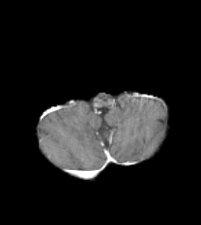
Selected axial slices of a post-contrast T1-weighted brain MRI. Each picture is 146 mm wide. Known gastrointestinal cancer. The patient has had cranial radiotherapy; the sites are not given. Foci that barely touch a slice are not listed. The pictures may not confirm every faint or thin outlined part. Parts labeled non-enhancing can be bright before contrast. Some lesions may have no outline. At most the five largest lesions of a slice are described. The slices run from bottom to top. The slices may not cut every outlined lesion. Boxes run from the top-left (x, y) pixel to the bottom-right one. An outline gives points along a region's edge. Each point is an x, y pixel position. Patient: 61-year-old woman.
Slice 1: No metastasis recorded here.
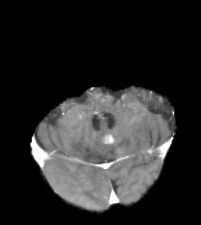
Slice 2: Metastasis in the cerebellum near the midline, 12 × 8 mm.
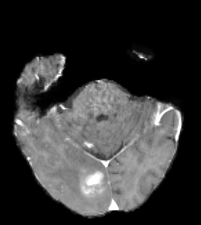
Slice 3: Metastatic lesion in the right parieto-occipital region, 24 × 21 mm; metastasis near the tentorium on the right, 8 × 6 mm.
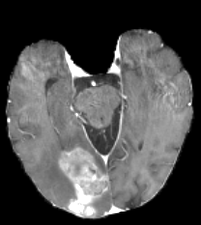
Slice 4: Metastasis in the right parieto-occipital region, 53 × 35 mm.
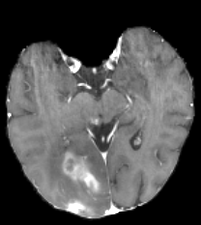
Slice 5: Lesion in the right parieto-occipital region, 47 × 29 mm in three parts.
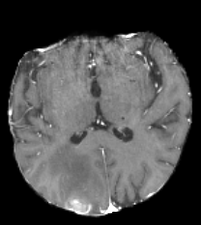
Slice 6: Metastatic lesion in the right parieto-occipital region, 18 × 10 mm.
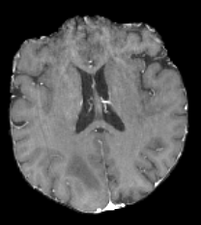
Slice 7: No metastasis recorded here.
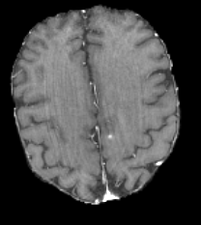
Slice 8: Metastasis in the left cerebral hemisphere, 4 mm.
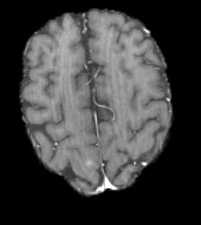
Slice 9: Poorly enhancing lesion in the right frontoparietal region, 7 × 5 mm, outline 86,160 91,160 93,162 93,166 91,166 90,167 88,166 86,166 86,165 84,164 84,161; faint lesion in the left frontoparietal region, 3 mm, box (125, 178) to (128, 181).
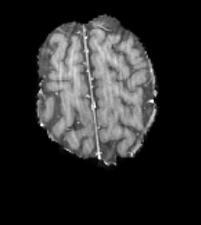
Slice 10: No lesion marked on this slice.
- The exam shows six outlined metastases, 23 mL in all.
- The largest by volume lies in the right parieto-occipital region and measures 53 × 35 mm.